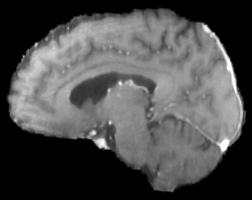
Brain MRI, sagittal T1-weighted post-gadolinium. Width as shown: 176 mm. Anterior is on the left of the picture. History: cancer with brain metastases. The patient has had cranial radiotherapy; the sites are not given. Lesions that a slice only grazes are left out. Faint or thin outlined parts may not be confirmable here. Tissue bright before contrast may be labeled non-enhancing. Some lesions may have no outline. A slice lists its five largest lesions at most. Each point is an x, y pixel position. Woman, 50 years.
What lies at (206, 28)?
There is a plaque-like enhancing deposit over the right parieto-occipital region, measuring 54 mm from end to end in three parts.
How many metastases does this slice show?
One: 54 mm from end to end in three parts over the right parieto-occipital region.